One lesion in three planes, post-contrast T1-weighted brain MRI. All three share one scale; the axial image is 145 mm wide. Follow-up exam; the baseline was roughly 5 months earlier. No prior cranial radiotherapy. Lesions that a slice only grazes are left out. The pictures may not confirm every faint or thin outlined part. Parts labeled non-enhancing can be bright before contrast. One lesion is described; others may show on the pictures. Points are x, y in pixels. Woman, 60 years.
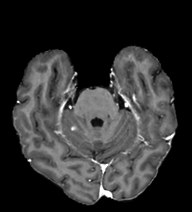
Axial: 5 × 4 mm, (73, 128).
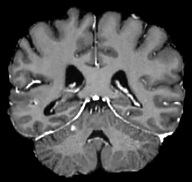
Coronal: 6 × 5 mm, (73, 127).
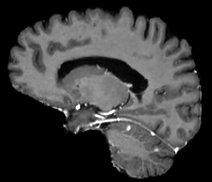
Sagittal: 6 × 5 mm, (128, 127).
- There is an enhancing metastasis in the right cerebellar hemisphere.
- It measures 5 × 4 mm in the axial plane and 5 mm in total height, with a volume of 0.05 mL.